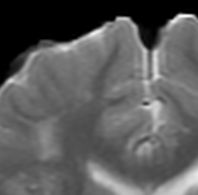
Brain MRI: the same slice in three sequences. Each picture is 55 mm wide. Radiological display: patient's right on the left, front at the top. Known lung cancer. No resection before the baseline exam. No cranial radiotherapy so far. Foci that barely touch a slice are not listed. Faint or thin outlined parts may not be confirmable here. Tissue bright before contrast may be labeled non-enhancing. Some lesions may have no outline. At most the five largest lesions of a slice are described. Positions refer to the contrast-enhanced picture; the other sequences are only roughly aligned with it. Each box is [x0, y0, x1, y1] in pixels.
T2-weighted image.
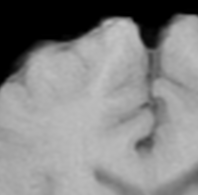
Pre-contrast T1-weighted image.
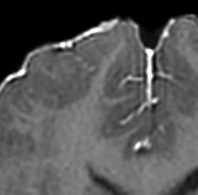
Contrast-enhanced T1-weighted image.
- In the right frontal lobe there is an enhancing metastasis, 6 × 3 mm. In the picture: box [95, 21, 115, 32].